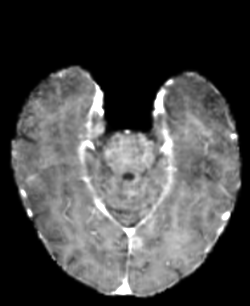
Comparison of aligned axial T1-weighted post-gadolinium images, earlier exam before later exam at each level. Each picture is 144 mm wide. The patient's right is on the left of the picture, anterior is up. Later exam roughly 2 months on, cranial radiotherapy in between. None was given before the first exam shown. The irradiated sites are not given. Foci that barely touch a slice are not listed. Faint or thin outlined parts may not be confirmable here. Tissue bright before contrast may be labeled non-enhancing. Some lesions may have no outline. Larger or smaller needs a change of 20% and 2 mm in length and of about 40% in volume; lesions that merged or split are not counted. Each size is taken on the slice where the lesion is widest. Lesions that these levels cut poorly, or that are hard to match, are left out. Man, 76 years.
Level 1, earlier: lesion near the tentorium on the left, 11 mm.
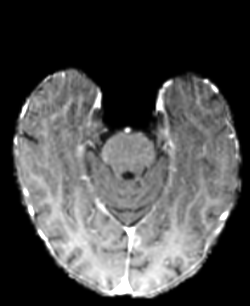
Level 1, later: the lesion near the tentorium on the left measures 9 mm against 11 mm before (volume 0.35 to 0.23 mL).
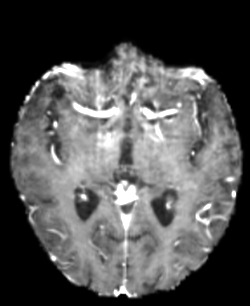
Level 2, earlier: lesion in the right cerebral hemisphere, 11 mm.
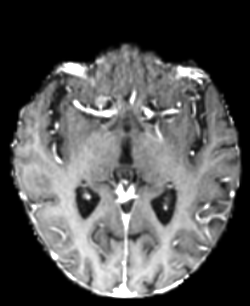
Level 2, later: the lesion in the right cerebral hemisphere measures 10 mm against 11 mm before (volume 0.30 to 0.28 mL).
Findings: Outlined metastases on the whole exam: two earlier, two now. Their total volume went from 0.64 to 0.51 mL.